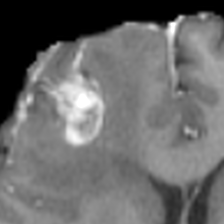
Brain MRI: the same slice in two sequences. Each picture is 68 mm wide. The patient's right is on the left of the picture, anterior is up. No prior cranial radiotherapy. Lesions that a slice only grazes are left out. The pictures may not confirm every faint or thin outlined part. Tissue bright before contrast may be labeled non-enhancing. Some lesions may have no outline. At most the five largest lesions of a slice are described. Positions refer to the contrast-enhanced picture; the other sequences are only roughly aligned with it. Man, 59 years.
Contrast-enhanced T1-weighted image.
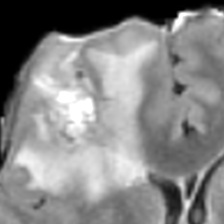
T2 FLAIR image.
There is a surgical cavity in the right frontal lobe, 31 × 19 mm on this slice. T2/FLAIR-bright signal of 60 × 46 mm, edema or treatment change, borders it.